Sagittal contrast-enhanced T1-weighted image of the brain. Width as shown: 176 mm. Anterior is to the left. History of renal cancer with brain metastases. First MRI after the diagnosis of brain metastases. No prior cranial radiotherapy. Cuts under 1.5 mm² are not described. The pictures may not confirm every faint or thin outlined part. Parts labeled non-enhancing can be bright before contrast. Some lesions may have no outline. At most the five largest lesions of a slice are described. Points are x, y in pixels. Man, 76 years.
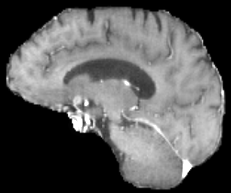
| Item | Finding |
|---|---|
| Lesion 1 | enhancing nodule in the right cerebral hemisphere, 10 × 8 mm; (77, 99) |